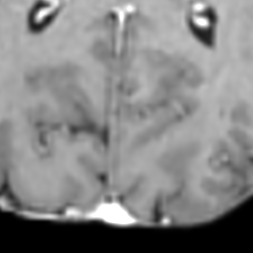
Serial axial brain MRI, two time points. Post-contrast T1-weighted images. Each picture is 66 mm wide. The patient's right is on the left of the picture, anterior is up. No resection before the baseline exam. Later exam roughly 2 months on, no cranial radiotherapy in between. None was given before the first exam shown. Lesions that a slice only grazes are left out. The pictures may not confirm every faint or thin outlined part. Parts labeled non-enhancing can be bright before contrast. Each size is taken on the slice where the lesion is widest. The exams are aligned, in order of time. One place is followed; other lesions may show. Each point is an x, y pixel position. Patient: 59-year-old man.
First exam: no lesion outlined at this place.
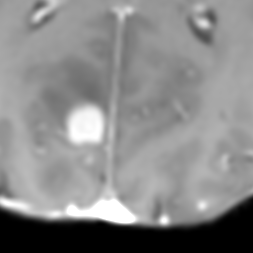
Second exam: 4 mm, 0.02 mL, (200, 206).
A lesion in the left parieto-occipital region is followed. On the second exam, it was not there before and measures 4 mm.